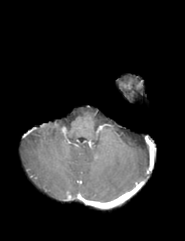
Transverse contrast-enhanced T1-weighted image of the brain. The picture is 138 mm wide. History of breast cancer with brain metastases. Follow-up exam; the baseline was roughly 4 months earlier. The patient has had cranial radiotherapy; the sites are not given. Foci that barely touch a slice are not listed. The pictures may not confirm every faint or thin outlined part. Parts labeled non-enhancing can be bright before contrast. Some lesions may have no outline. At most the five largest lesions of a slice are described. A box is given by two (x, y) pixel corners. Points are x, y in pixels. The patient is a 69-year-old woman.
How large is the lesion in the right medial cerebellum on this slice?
About 8 × 4 mm.
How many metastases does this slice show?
One: 8 × 4 mm in the right medial cerebellum.
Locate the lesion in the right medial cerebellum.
Box (67, 190)-(72, 200).